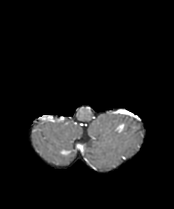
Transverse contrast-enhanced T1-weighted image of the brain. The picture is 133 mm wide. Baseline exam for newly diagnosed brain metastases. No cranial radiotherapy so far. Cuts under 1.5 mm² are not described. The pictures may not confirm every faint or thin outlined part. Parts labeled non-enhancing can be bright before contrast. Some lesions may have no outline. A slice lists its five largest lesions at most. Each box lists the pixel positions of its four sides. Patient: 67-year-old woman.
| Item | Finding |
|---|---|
| Lesions on this slice | 2 |
| Lesion 1 | metastasis in the right cerebellar hemisphere, 9 × 4 mm; box left=59, top=150, right=71, bottom=155 |
| Lesion 2 | metastasis in the left cerebellar hemisphere, 10 × 6 mm; box left=115, top=122, right=125, bottom=133 |